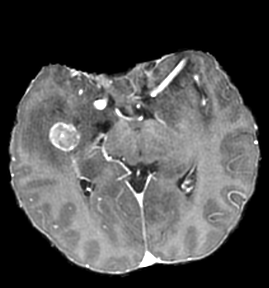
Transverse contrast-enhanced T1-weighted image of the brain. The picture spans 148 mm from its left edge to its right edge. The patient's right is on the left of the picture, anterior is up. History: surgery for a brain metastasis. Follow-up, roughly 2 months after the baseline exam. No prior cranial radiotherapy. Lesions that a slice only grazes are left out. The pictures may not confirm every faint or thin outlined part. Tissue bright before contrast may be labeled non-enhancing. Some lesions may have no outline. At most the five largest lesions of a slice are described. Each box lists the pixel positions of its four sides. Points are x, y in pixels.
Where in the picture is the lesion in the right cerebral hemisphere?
Box left=49, top=121, right=80, bottom=152.
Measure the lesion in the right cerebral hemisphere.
About 18 × 17 mm.
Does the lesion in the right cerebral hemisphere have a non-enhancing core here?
No non-enhancing core is outlined in it.